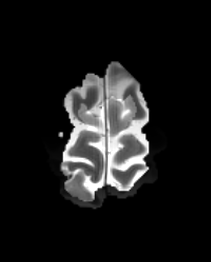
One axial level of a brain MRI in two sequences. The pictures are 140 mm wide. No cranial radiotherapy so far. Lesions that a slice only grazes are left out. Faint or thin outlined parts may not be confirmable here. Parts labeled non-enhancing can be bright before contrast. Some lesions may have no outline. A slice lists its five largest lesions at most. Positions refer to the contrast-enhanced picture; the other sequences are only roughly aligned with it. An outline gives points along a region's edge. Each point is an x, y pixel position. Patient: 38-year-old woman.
T2-weighted image.
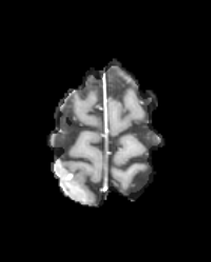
Post-contrast T1-weighted image.
Findings: A sheet-like enhancing lesion over the right frontoparietal region measures 38 mm long and up to 10 mm thick. Location in the picture: outline (58, 158) (61, 159) (61, 165) (68, 172) (71, 173) (68, 175) (66, 178) (68, 180) (76, 179) (75, 181) (77, 182) (77, 184) (83, 190) (85, 190) (87, 193) (91, 195) (94, 201) (92, 204) (79, 203) (77, 200) (70, 198) (60, 187) (60, 178) (54, 172) (54, 163) (56, 162).
Impression: Thin, surface-based enhancing metastasis over the right frontoparietal region.